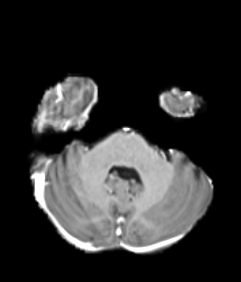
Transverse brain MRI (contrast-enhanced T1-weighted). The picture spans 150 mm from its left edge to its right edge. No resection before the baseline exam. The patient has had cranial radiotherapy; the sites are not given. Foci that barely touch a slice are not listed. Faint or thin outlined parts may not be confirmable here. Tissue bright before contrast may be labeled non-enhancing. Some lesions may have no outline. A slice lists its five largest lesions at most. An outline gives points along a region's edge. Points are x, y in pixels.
- A sheet-like enhancing lesion, 37 × 29 mm, lies over the right cerebral hemisphere. In the picture: outline (48, 90) (53, 91) (51, 98) (54, 99) (53, 101) (56, 105) (56, 117) (71, 118) (76, 113) (79, 113) (80, 110) (90, 109) (88, 120) (82, 128) (70, 127) (64, 131) (62, 129) (49, 127) (44, 129) (42, 133) (37, 128) (34, 128) (35, 118) (38, 115) (38, 106).